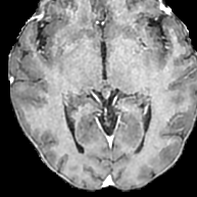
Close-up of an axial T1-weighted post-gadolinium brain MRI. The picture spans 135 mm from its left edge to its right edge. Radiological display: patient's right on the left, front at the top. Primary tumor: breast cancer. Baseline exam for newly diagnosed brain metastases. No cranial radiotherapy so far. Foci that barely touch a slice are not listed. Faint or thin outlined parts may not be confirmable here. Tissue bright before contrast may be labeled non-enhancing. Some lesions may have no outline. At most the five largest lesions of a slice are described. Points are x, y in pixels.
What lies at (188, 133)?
There is a thin, surface-based enhancing metastasis over the left cerebral hemisphere, measuring 38 mm from end to end in four parts in the part shown.